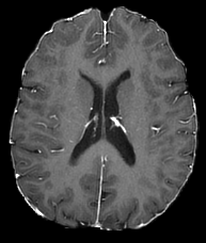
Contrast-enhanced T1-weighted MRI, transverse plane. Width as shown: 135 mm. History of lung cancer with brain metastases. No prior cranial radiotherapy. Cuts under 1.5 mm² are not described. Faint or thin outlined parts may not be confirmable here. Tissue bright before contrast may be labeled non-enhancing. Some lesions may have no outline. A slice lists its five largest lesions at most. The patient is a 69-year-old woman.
- There is a metastatic lesion in the right frontal lobe, measuring 6 × 3 mm.